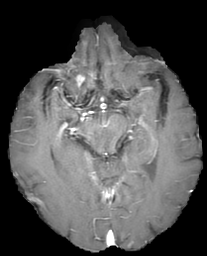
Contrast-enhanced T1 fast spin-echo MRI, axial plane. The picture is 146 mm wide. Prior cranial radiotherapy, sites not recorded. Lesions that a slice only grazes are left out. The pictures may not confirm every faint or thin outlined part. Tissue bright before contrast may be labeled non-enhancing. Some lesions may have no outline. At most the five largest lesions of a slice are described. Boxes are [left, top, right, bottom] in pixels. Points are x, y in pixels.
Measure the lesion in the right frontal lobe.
About 8 × 7 mm.
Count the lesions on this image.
One: 8 × 7 mm in the right frontal lobe.
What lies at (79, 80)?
An enhancing metastasis in the right frontal lobe measures 8 × 7 mm.